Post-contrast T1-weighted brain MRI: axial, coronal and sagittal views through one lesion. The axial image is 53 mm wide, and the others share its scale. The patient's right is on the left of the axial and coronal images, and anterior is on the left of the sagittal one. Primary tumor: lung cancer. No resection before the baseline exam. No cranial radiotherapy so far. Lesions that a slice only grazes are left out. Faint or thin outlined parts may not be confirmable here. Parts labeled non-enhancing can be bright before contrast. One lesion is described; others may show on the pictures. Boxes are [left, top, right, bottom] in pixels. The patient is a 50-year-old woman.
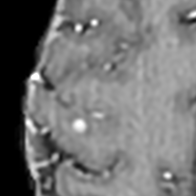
Axial: 5 × 4 mm, box [72, 117, 88, 135].
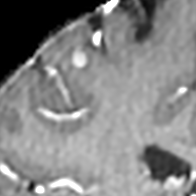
Coronal: 6 × 5 mm, box [72, 46, 88, 69].
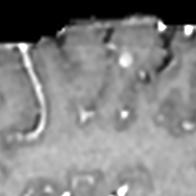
Sagittal: 6 × 5 mm, box [117, 46, 135, 70].
Findings: The images show an enhancing lesion in the right frontoparietal region. It measures 5 × 4 mm in the axial plane and 6 mm in total height, with a volume of 0.05 mL.